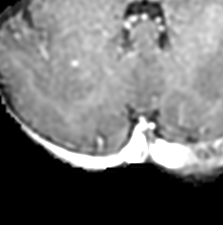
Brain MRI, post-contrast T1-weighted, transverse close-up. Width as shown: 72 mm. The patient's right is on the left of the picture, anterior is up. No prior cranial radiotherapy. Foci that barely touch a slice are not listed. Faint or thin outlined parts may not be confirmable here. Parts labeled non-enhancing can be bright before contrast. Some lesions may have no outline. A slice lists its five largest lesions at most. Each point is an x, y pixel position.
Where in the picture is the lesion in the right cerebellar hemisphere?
(74, 62).
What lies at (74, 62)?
An enhancing metastasis in the right cerebellar hemisphere measures 3 mm.
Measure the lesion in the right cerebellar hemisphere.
About 3 mm.